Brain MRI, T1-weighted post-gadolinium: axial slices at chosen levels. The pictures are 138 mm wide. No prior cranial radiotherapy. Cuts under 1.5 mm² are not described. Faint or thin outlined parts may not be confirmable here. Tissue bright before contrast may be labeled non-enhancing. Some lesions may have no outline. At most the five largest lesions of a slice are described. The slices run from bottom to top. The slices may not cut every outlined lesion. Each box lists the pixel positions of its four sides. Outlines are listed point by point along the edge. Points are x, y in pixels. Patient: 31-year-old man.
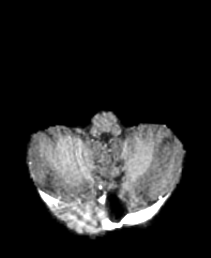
Slice 1: No metastasis is outlined at this level.
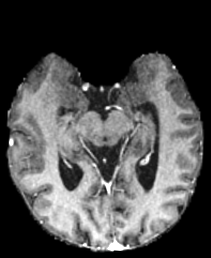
Slice 2: No lesion marked on this slice.
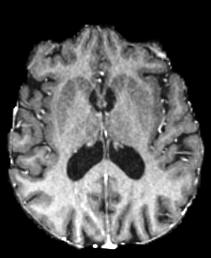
Slice 3: No metastasis recorded here.
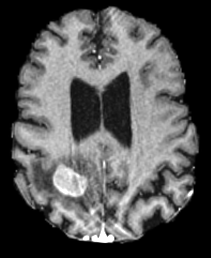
Slice 4: Enhancing lesion in the right frontoparietal region, 26 × 21 mm, outline (60, 163) (88, 178) (83, 197) (64, 197) (52, 186) (51, 175).
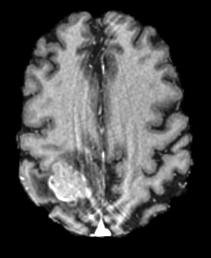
Slice 5: Enhancing mass in the right frontoparietal region, 34 × 24 mm, outline (58, 161) (67, 162) (86, 176) (92, 198) (79, 200) (72, 206) (55, 197) (47, 181) (52, 165).
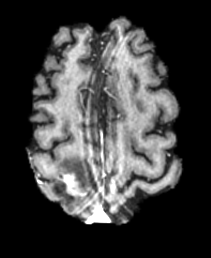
Slice 6: Enhancing metastasis in the right frontoparietal region, 24 × 14 mm, outline (60, 172) (74, 173) (76, 175) (76, 179) (79, 181) (79, 187) (87, 193) (86, 197) (85, 198) (81, 198) (80, 196) (73, 197) (67, 194) (65, 192) (65, 184) (60, 182) (57, 179) (57, 175).
A single metastasis is outlined in the right frontoparietal region: 34 × 24 mm, 11 mL.